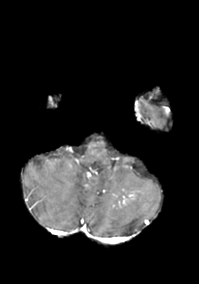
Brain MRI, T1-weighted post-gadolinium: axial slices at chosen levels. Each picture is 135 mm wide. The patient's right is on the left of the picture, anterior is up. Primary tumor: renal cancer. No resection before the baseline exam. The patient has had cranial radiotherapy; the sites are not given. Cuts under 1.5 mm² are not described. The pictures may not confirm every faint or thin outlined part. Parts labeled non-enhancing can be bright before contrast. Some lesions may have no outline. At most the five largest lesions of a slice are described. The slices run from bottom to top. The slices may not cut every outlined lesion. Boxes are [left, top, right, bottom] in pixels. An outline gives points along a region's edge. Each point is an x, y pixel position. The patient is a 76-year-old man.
Slice 1: No metastasis is outlined at this level.
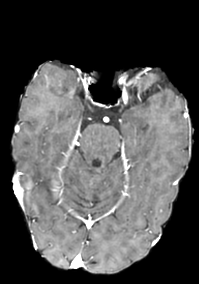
Slice 2: No metastasis recorded here.
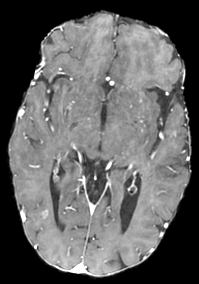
Slice 3: Metastasis in the right temporo-occipital region, 8 × 6 mm, outline 46,208 49,208 49,215 46,219 43,219 40,212.
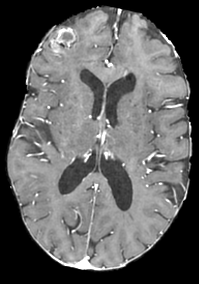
Slice 4: Metastasis in the right frontal lobe, 21 × 16 mm, outline 63,27 71,27 74,31 76,30 78,42 76,46 73,46 70,50 66,51 65,54 58,55 54,53 51,48 51,39 56,36 58,29.
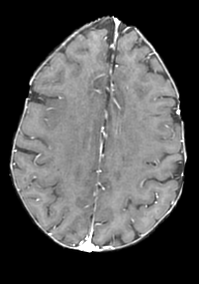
Slice 5: No lesion marked on this slice.
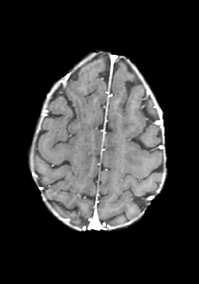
Slice 6: No lesion marked on this slice.
Findings: Two metastases are outlined on this exam, with a total volume of 3.1 mL. The largest by volume, 21 × 16 mm, is in the right frontal lobe.
Impression: Multiple brain metastases.